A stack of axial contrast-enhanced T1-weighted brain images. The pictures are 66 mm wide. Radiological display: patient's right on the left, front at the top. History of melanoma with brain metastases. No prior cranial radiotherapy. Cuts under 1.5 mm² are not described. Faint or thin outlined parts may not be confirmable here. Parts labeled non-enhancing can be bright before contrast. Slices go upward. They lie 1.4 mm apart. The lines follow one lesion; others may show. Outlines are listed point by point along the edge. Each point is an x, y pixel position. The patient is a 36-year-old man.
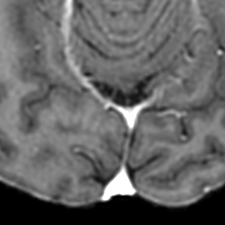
Slice 1: the lesion has no outline here.
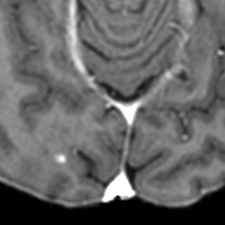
Slice 2: 8 × 4 mm, with a part labeled non-enhancing, outline 49,142 59,143 68,157 65,164 57,164 54,161 53,155 47,149.
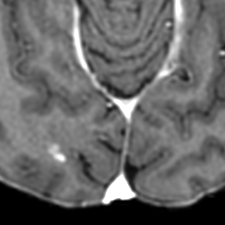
Slice 3: 8 × 4 mm, with a part labeled non-enhancing, outline 49,141 61,144 67,155 63,165 47,153.
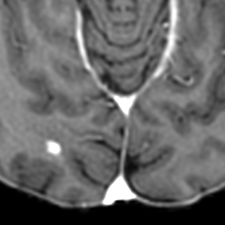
Slice 4: 8 × 5 mm, with a part labeled non-enhancing, outline 48,139 61,145 65,151 63,162 46,153.
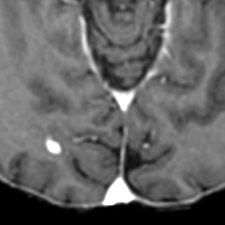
Slice 5: 7 × 5 mm, with a part labeled non-enhancing, outline 47,136 54,138 64,152 58,160 45,150 44,142.
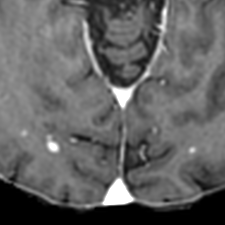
Slice 6: 7 × 4 mm, with a part labeled non-enhancing, outline 49,135 59,143 61,154 58,157 47,153 45,143.
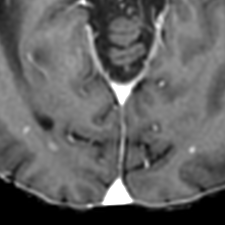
Slice 7: 5 × 4 mm, outline 49,140 59,144 58,158 49,153 46,149.
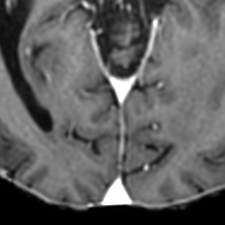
Slice 8: the lesion has no outline here.
{"lesion": "lesion near the tentorium on the right", "size": "8 × 5 mm axial, 9 mm high, 0.16 mL", "part labeled non-enhancing": "64%"}